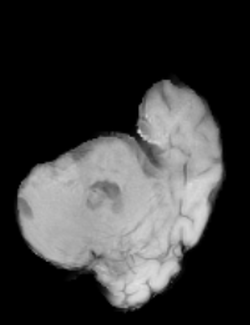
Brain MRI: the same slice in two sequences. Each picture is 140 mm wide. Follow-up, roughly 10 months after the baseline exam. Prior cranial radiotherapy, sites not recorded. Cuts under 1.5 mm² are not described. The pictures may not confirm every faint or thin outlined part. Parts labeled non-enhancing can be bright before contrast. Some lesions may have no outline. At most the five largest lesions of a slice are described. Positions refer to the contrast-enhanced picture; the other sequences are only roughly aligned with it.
Pre-contrast T1-weighted image.
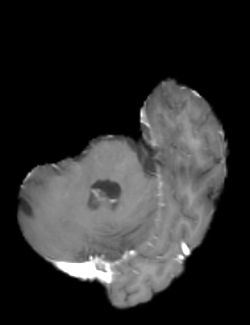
T1-weighted post-gadolinium image.
There is a surgical cavity in the right cerebellar hemisphere, 14 × 8 mm on this slice.